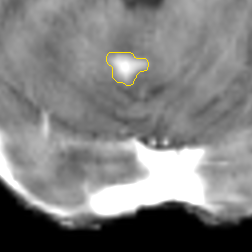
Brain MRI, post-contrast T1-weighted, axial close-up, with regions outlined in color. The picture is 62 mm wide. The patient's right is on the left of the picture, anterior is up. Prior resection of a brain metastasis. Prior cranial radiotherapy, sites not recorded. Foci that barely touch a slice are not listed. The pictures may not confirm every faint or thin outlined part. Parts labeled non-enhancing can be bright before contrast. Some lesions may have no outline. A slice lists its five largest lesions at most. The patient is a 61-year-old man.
Yellow: tumor.
An enhancing nodule, 10 × 8 mm, lies in the right medial cerebellum.